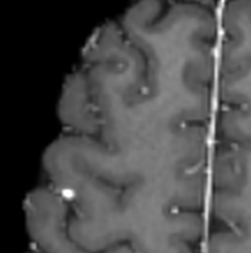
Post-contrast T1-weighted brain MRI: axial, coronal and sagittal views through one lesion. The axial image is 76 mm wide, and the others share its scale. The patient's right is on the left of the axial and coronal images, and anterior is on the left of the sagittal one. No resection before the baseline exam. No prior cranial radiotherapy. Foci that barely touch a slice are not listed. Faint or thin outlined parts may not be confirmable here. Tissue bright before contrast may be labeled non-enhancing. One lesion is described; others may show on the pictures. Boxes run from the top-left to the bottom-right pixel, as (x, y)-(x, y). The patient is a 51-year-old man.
Axial: 5 × 4 mm, box (60, 187)-(76, 199).
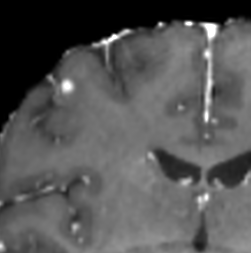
Coronal: 9 × 5 mm, box (59, 77)-(76, 106).
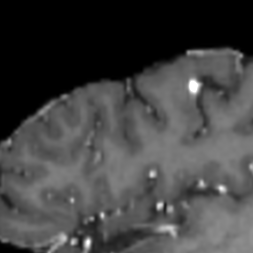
Sagittal: 9 × 4 mm, box (187, 76)-(199, 106).
There is an enhancing lesion in the right frontal lobe. It measures 5 × 4 mm in the axial plane and 9 mm in total height, with a volume of 0.09 mL.